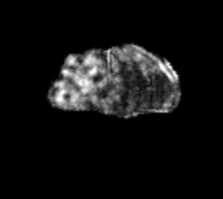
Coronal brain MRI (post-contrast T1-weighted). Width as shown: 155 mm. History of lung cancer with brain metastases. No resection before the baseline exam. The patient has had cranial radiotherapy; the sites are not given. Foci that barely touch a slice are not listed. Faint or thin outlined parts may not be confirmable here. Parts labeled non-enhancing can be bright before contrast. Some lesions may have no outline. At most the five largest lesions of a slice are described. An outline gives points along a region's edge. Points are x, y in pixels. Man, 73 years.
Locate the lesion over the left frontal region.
Outline 145,54 155,54 156,58 164,63 164,65 177,83 171,83 167,76 154,62 154,59.
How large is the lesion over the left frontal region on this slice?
About 30 mm long and up to 4 mm thick.